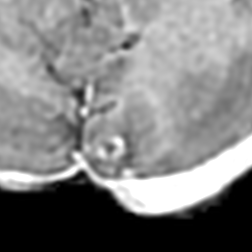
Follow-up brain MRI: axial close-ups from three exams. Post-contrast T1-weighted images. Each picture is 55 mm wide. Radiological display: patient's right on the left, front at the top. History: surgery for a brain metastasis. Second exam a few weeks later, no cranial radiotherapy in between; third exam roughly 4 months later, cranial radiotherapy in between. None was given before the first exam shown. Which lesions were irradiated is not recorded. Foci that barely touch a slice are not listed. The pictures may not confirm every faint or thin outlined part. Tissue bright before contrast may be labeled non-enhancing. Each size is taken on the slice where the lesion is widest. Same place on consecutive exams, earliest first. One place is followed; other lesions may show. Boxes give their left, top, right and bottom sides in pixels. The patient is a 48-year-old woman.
First exam: 8 × 6 mm, 0.13 mL, box left=94, top=136, right=127, bottom=161.
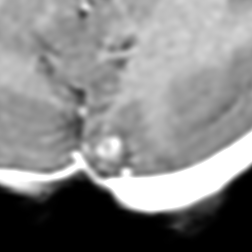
Second exam: 8 × 5 mm, 0.14 mL, box left=94, top=136, right=120, bottom=162.
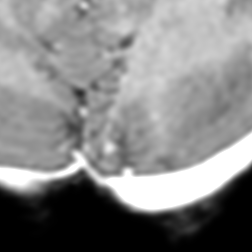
Third exam: 5 × 3 mm, 0.03 mL, box left=104, top=139, right=120, bottom=157.
{"lesion": "lesion in the cerebellum near the midline", "second exam": "measures about the same, 8 mm", "third exam": "is smaller: 5 mm, previously 8 mm"}